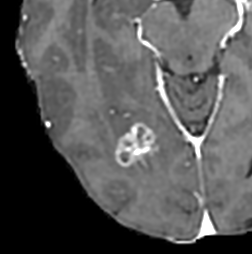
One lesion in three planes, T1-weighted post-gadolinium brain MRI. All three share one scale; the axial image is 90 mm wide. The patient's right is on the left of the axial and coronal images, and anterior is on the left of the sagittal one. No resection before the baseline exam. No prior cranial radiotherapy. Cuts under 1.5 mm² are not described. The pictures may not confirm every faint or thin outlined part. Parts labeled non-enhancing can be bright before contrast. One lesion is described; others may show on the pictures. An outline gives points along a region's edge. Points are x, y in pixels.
Axial: 18 × 16 mm, outline 136,121 142,121 155,132 155,143 161,146 161,151 154,157 147,155 123,169 115,163 113,150 117,140.
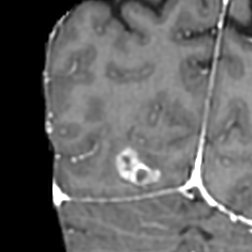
Coronal: 18 × 12 mm, outline 126,145 131,145 139,152 140,156 152,168 161,170 159,182 143,188 121,179 115,171 114,158.
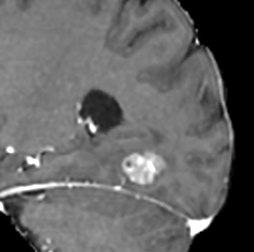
Sagittal: 17 × 13 mm, outline 146,150 163,157 166,167 154,184 141,186 129,182 119,166 129,153 142,153.
- The images show a metastasis in the right temporo-occipital region.
- Overall size: 18 × 16 mm axially, 15 mm craniocaudally; volume 1.5 mL.
- About 11% of the lesion does not enhance.